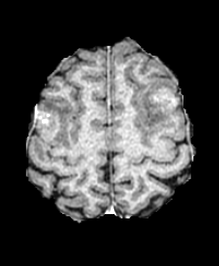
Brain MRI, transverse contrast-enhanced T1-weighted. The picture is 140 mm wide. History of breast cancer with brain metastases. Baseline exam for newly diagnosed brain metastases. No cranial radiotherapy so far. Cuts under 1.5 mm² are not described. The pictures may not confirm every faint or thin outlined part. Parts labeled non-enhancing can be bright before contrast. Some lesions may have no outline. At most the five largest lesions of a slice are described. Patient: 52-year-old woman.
{"lesions on this slice": 2, "lesion 1": "enhancing metastasis in the right frontoparietal region, 21 × 17 mm", "lesion 2": "enhancing lesion in the left frontal lobe, 20 × 17 mm in two parts"}